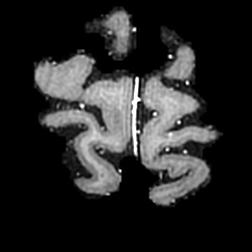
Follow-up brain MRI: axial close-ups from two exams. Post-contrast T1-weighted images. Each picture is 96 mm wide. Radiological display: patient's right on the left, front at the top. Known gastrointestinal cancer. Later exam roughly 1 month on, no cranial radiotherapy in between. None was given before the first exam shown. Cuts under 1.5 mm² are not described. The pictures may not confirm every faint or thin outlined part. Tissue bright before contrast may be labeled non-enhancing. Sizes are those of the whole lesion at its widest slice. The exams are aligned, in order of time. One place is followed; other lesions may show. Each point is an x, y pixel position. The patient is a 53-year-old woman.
First exam: 2 mm, 0.004 mL, (170, 134).
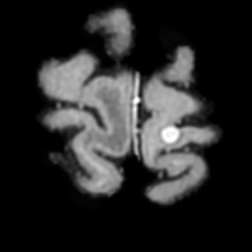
Second exam: 8 × 7 mm, 0.20 mL, (171, 133).
A lesion in the left frontoparietal region is followed. On the second exam, it has grown from 2 to 8 mm (volume 0.004 to 0.20 mL).